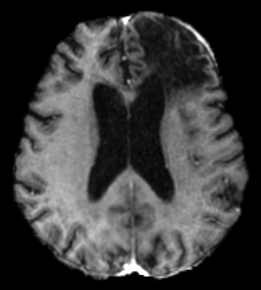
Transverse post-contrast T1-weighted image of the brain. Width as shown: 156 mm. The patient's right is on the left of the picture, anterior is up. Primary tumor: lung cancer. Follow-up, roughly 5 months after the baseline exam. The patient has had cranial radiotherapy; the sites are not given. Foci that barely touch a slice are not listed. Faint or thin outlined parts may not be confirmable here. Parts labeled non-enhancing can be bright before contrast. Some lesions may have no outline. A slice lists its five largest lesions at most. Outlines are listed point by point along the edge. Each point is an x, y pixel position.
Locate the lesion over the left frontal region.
Outline (177, 18) (180, 18) (180, 19) (182, 21) (184, 21) (185, 23) (190, 24) (194, 28) (195, 28) (196, 30) (206, 40) (208, 41) (209, 46) (211, 47) (211, 49) (213, 53) (215, 54) (215, 59) (213, 60) (211, 55) (209, 54) (206, 46) (203, 42) (200, 40) (197, 40) (197, 37) (189, 29) (187, 29) (185, 28) (183, 25) (181, 25) (179, 22) (177, 21).
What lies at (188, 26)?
There is a plaque-like enhancing deposit over the left frontal region, measuring 33 mm long and up to 3 mm thick.
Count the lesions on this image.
One: 33 mm long and up to 3 mm thick over the left frontal region.